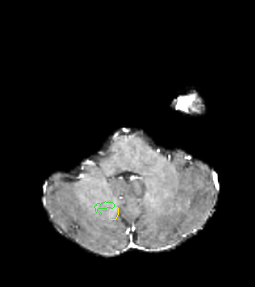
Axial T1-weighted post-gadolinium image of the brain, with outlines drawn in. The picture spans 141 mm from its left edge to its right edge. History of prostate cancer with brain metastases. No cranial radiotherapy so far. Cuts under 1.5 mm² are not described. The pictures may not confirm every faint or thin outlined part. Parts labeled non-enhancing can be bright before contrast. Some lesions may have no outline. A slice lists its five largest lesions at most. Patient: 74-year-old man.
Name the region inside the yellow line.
A metastatic lesion in the right cerebellar hemisphere measures 14 × 9 mm. It has a part labeled non-enhancing.
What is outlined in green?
The part labeled non-enhancing, 11 × 5 mm.